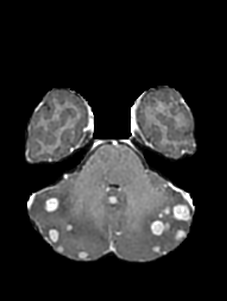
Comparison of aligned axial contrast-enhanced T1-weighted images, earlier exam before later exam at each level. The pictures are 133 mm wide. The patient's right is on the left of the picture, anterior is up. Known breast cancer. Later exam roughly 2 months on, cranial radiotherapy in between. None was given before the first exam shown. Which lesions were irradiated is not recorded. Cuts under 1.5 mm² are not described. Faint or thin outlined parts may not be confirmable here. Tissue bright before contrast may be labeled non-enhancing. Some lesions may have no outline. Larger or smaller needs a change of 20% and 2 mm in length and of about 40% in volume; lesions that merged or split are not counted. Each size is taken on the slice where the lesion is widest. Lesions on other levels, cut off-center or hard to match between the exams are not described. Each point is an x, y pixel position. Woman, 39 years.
Level 1, earlier: lesion in the left cerebellar hemisphere, 18 mm; lesion in the right cerebellar hemisphere, 9 mm.
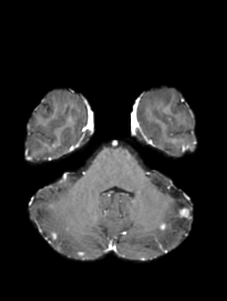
Level 1, later: the lesion in the left cerebellar hemisphere has a volume of 0.10 mL, previously 1.0 mL; the lesion in the right cerebellar hemisphere has shrunk from 9 to 5 mm.
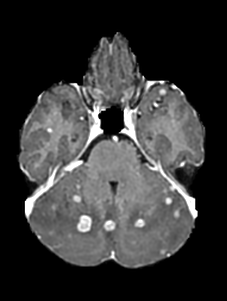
Level 2, earlier: lesion in the cerebellum near the midline, 8 mm, (109, 225); lesion in the right cerebellar hemisphere, 6 mm, (77, 198); lesion in the right temporal lobe, 4 mm, (49, 129); lesion in the left cerebellar hemisphere, 4 mm, (162, 251); lesion in the right cerebellar hemisphere, 4 mm, (77, 186).
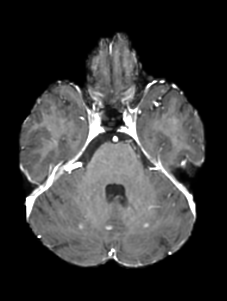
Level 2, later: the lesion in the cerebellum near the midline is smaller: 5 mm, previously 8 mm (volume 0.22 to 0.04 mL), (108, 227); the lesion in the right cerebellar hemisphere is not outlined any more (6 mm before); the lesion in the right temporal lobe has no outline now; it measured 4 mm; the lesion in the left cerebellar hemisphere is not outlined any more (4 mm before); the lesion in the right cerebellar hemisphere has no outline now; it measured 4 mm.
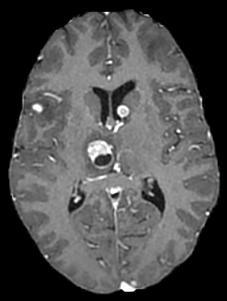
Level 3, earlier: lesion in the right cerebral hemisphere, 19 mm, (99, 151); lesion in the left occipital lobe, 5 mm, faint, (162, 260).
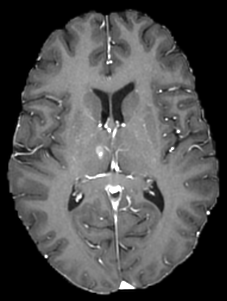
Level 3, later: the lesion in the right cerebral hemisphere decreased from 19 to 9 mm, (99, 150); the lesion in the left occipital lobe has no outline now; it measured 5 mm.
Among the lesions described: three smaller and five no longer outlined.